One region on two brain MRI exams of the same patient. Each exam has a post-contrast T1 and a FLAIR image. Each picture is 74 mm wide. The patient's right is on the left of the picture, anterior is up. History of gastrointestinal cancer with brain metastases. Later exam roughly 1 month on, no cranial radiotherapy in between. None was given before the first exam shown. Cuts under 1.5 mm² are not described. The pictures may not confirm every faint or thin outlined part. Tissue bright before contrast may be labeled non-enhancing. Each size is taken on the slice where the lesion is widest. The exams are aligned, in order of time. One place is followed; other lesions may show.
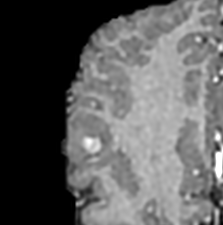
First exam: 8 × 6 mm, 0.16 mL.
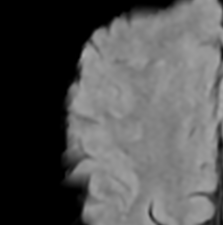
First exam, FLAIR: no edema outlined at this level.
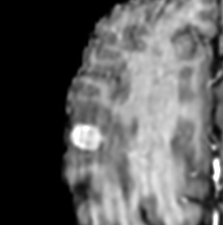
Second exam: 12 × 10 mm, 0.58 mL.
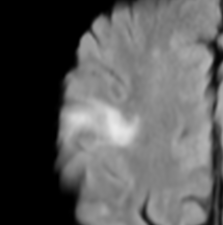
Second exam, FLAIR: edema 27 × 21 mm at this level, 6.4 mL in all.
Findings: A metastasis in the right frontal lobe is followed. On the second exam, it increased from 8 to 12 mm (volume 0.16 to 0.58 mL). Over the same time the edema increased from 0 to 6.4 mL.
Impression: Larger lesion in the right frontal lobe.